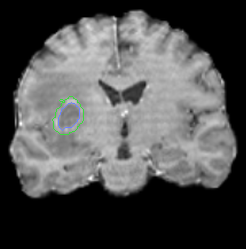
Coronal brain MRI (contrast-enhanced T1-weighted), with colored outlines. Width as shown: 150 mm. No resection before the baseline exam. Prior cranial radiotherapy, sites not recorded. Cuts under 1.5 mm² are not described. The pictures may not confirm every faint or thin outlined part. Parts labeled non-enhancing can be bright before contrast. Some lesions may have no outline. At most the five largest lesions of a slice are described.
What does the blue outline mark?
The non-enhancing core, 18 × 12 mm.
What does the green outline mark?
There is a lesion in the right cerebral hemisphere, measuring 24 × 18 mm.